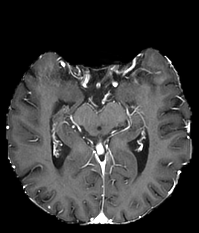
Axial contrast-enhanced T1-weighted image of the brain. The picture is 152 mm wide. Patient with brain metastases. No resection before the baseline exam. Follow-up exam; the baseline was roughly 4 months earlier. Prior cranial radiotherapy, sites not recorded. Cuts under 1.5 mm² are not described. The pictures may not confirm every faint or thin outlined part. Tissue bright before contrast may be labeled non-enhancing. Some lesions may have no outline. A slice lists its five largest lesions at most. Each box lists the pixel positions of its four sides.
{"lesion 1": "enhancing nodule in the right parieto-occipital region, 4 mm; box left=48, top=205, right=51, bottom=210"}